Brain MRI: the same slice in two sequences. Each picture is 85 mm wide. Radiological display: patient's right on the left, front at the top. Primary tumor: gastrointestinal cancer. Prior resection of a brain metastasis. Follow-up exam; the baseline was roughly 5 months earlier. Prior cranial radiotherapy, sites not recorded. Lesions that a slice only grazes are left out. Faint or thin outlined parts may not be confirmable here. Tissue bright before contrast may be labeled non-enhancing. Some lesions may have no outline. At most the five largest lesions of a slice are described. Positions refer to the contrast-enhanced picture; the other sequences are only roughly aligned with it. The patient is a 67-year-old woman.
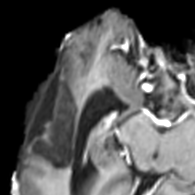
T1-weighted post-gadolinium image.
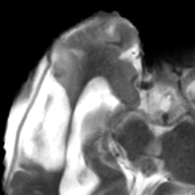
T2-weighted image.
Postoperative cavity in the right temporal lobe, 39 × 19 mm. T2/FLAIR-bright signal of 25 × 13 mm, edema or treatment change, borders it.